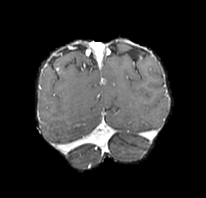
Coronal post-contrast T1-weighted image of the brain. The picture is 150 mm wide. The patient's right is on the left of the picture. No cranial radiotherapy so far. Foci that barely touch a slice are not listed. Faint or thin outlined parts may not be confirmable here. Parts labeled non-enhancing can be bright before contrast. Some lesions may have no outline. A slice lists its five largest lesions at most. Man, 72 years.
Findings: Two lesions are outlined on this slice. In the right parieto-occipital region there is an enhancing nodule, 3 mm. In the paramedian parieto-occipital region there is a metastatic lesion, 6 × 4 mm.
Impression: Multiple brain metastases.